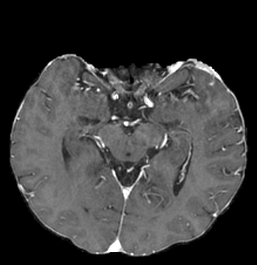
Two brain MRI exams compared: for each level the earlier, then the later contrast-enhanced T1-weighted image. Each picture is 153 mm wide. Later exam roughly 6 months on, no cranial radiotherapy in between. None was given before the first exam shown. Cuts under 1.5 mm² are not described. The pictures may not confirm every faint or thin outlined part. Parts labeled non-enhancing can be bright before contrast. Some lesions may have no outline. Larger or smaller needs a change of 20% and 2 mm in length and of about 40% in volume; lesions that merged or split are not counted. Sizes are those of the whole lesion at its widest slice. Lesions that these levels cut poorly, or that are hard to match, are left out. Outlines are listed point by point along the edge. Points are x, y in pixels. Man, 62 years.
Level 1, earlier: lesion over the left temporal region, 28 mm, outline 192,58 196,58 198,61 202,61 210,67 212,67 212,68 214,69 219,75 220,75 222,80 226,84 226,86 224,86 218,80 218,79 213,75 210,75 209,73 199,69 199,68 197,67 192,61 191,61.
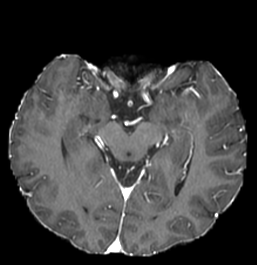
Level 1, later: the lesion over the left temporal region has no outline now; it measured 28 mm.
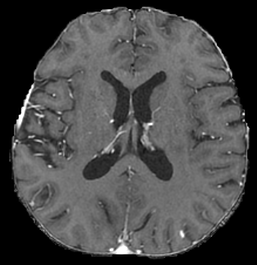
Level 2, earlier: lesion in the left parieto-occipital region, 6 mm, outline 180,230 183,230 185,233 185,237 183,239 180,238 180,236 179,235 179,231.
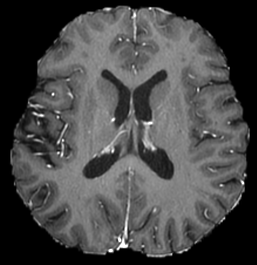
Level 2, later: the lesion in the left parieto-occipital region is no longer outlined (previously 6 mm).
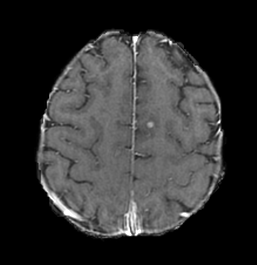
Level 3, earlier: lesion in the left frontal lobe, 6 mm, outline 148,121 153,121 155,123 154,127 151,129 148,129 146,126.
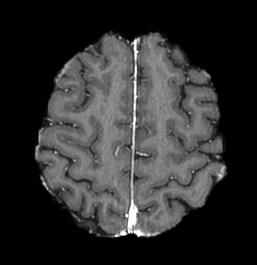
Level 3, later: the lesion in the left frontal lobe has no outline now; it measured 6 mm.
Among the lesions described: three no longer outlined.